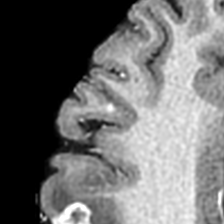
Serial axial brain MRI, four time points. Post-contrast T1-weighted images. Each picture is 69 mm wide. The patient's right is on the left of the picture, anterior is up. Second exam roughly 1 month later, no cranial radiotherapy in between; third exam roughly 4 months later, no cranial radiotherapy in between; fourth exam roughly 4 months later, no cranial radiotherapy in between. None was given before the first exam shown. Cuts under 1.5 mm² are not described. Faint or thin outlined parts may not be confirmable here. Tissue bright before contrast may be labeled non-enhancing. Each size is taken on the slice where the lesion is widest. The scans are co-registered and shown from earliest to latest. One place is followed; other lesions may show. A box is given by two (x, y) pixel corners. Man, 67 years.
First exam: 4 mm, 0.02 mL, box (105, 103)-(116, 112).
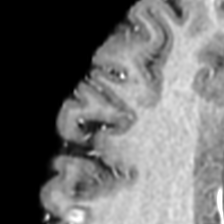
Second exam: no lesion outlined at this place.
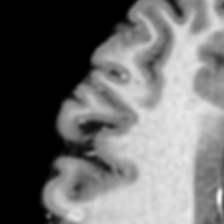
Third exam: no lesion outlined at this place.
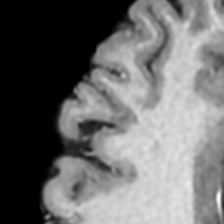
Fourth exam: no lesion outlined at this place.
{"lesion": "lesion in the right frontal lobe", "second exam": "is no longer outlined (previously 4 mm)", "third exam": "still has no outline", "fourth exam": "still has no outline"}